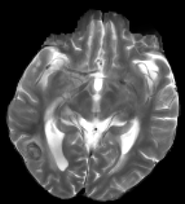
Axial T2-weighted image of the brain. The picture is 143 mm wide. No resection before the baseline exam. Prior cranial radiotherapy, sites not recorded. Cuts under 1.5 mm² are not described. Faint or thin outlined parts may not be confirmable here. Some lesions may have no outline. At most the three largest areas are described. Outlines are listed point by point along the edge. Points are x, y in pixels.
- A lesion of 9 × 5 mm in the right temporo-occipital region has surrounding bright signal, in keeping with edema, over 21 × 15 mm. Extent of the bright signal: outline 36,134 37,136 40,137 43,143 44,153 45,154 42,160 40,158 42,157 42,152 40,151 39,147 33,141 26,145 23,143 25,140 30,139.